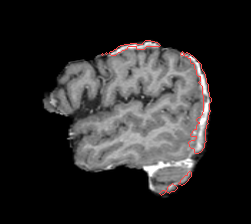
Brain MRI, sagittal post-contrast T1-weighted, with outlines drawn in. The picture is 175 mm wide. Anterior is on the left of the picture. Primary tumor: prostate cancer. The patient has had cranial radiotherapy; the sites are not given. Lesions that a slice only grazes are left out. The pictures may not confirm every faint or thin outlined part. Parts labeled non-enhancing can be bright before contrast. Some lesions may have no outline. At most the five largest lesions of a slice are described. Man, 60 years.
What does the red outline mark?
A sheet-like enhancing lesion on both sides of the midline measures 97 mm from end to end in three parts. A sheet-like enhancing lesion, 26 mm from end to end in three parts, lies over the left cerebellar hemisphere. Its enhancement is faint at this level.